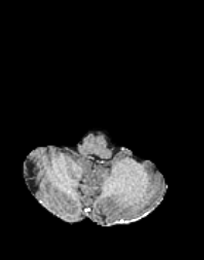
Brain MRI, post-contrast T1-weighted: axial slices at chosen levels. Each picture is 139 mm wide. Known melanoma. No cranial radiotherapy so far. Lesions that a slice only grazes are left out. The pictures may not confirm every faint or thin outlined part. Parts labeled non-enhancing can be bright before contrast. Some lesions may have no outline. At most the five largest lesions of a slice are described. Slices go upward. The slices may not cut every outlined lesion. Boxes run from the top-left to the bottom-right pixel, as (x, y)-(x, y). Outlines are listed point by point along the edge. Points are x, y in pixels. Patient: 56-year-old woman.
Slice 1: No lesion marked on this slice.
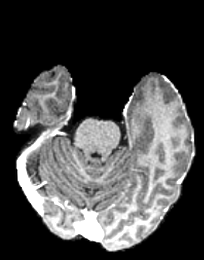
Slice 2: No lesion marked on this slice.
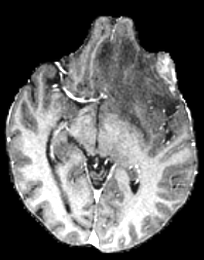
Slice 3: Enhancing tissue at the cavity margin in the left fronto-insular region, 10 × 4 mm in two parts, parts at box (150, 66)-(154, 68) and box (154, 74)-(156, 78); surgical cavity in the left frontal lobe, 13 × 8 mm; box (154, 64)-(171, 78).
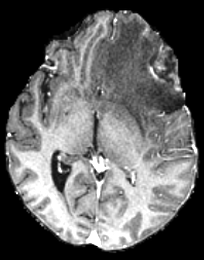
Slice 4: Enhancing tissue at the cavity margin in the left fronto-insular region, 15 mm long and up to 3 mm thick, outline (147, 66) (151, 66) (153, 68) (154, 73) (158, 76) (158, 80) (160, 81) (160, 84) (158, 84) (157, 82) (154, 81) (154, 79) (152, 75) (148, 74) (148, 71) (149, 71) (150, 70) (149, 69) (147, 69); surgical cavity in the left frontal lobe, 26 × 20 mm; box (150, 47)-(178, 84).
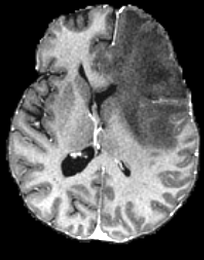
Slice 5: No metastasis recorded here.
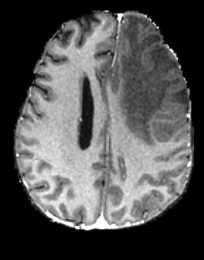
Slice 6: No lesion marked on this slice.
Findings: Surgical cavity in the left frontal lobe, 26 × 20 mm, with 0.57 mL of enhancing tissue at its margin.